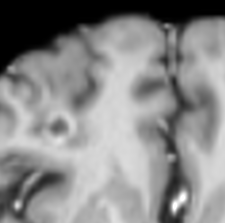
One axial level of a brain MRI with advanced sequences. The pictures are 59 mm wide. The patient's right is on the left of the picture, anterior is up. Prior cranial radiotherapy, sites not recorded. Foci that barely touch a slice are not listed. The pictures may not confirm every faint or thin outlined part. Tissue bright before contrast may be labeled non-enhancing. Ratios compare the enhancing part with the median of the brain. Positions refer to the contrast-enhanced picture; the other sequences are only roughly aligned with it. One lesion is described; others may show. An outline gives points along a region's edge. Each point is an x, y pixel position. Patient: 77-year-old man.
Contrast-enhanced T1-weighted image.
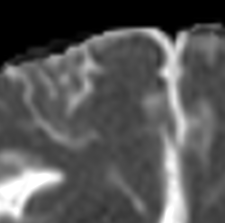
ADC map.
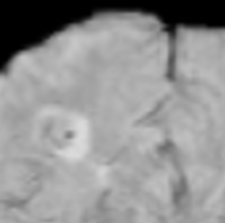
Susceptibility-weighted image.
{"lesion": "poorly enhancing lesion in the right frontal lobe, 10 × 10 mm; outline 54,109 71,112 77,121 77,137 64,147 53,146 42,135 45,112", "ADC": "ratio 1.2", "susceptibility": "no marked signal loss"}